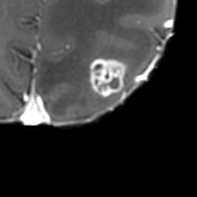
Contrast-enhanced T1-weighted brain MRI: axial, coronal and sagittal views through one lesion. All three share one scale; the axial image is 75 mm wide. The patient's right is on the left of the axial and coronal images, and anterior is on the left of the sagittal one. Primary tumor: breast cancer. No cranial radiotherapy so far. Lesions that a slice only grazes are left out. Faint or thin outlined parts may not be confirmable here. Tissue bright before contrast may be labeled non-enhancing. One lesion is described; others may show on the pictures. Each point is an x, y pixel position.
Axial: 16 × 16 mm, (107, 76).
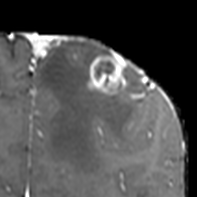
Coronal: 17 × 16 mm, (107, 76).
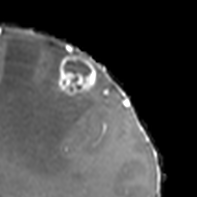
Sagittal: 17 × 16 mm, (77, 74).
There is a metastatic lesion in the left parietal lobe. Overall size: 16 × 16 mm axially, 16 mm craniocaudally; volume 1.9 mL. About 27% of the lesion does not enhance.